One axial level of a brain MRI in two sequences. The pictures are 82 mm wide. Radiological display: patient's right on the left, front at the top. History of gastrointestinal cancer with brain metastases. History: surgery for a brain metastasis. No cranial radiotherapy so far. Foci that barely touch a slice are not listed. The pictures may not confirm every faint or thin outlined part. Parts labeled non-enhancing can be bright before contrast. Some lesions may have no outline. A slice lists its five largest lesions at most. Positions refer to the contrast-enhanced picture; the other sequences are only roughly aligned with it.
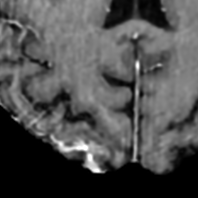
Post-contrast T1-weighted image.
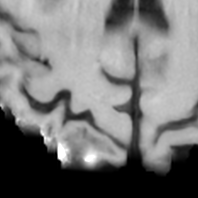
Pre-contrast T1-weighted image.
{"cavity": "in the right frontoparietal region, 6 × 4 mm", "lesion 1": "enhancement along the surgical cavity over the right frontoparietal region, 32 mm from end to end in three parts"}